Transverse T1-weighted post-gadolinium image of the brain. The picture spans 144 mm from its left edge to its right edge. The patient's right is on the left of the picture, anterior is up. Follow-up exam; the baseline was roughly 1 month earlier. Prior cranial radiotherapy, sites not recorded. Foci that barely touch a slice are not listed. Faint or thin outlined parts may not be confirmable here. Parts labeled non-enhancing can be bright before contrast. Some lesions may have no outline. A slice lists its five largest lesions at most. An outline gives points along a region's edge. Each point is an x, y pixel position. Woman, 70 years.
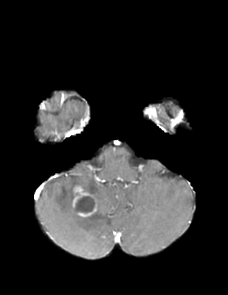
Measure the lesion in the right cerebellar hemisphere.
About 22 × 17 mm.
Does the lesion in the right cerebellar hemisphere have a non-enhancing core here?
Yes, a non-enhancing core is outlined in it.